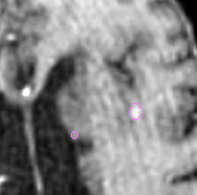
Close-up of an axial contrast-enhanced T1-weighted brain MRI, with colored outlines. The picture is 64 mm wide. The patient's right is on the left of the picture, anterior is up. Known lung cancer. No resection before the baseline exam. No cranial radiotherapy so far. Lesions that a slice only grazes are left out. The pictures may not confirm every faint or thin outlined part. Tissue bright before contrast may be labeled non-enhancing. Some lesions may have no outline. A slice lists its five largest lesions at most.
Magenta: tumor.
There is an enhancing metastasis in the left deep gray matter, measuring 2 mm. There is an enhancing metastasis in the left frontal lobe, measuring 5 × 5 mm.